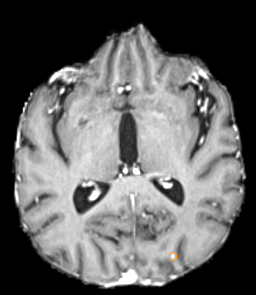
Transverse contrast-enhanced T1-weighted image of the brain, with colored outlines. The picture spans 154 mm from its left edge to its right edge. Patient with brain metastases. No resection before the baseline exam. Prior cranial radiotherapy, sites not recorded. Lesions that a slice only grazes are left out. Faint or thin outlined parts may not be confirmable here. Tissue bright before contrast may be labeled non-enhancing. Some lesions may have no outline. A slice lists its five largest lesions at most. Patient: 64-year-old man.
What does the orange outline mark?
An enhancing lesion in the left parieto-occipital region measures 5 mm.